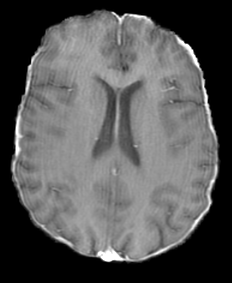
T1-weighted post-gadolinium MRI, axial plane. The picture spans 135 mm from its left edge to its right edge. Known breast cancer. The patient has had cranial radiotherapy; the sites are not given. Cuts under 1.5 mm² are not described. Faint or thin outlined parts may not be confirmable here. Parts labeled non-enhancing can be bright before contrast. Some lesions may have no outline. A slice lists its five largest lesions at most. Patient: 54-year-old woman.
Findings: Two lesions are outlined on this slice. A thin, surface-based enhancing metastasis, 118 mm from end to end in five parts, lies over the right cerebral hemisphere. A thin, surface-based enhancing metastasis over the left cerebral hemisphere measures 146 mm from end to end in five parts.
Impression: Multiple brain metastases.